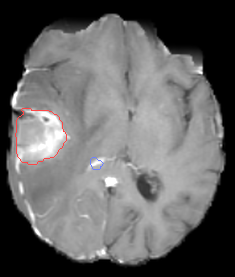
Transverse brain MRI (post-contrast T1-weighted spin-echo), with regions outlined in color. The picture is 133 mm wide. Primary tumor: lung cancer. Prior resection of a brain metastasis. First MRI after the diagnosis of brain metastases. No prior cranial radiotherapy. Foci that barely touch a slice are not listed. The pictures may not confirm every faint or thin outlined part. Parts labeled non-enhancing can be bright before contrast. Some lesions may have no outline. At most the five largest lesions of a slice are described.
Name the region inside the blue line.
An enhancing lesion, 8 × 6 mm, lies on the right.
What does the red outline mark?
Postoperative cavity in the right cerebral hemisphere, 33 × 31 mm.